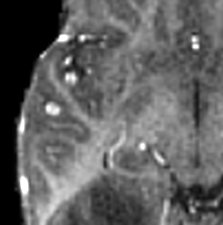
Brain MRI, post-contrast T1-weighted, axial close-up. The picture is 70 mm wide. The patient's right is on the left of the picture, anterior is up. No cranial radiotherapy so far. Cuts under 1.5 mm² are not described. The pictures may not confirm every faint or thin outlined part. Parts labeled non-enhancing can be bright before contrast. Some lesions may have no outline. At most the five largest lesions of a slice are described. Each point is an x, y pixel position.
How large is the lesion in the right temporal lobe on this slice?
About 6 × 5 mm.
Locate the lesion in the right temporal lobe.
(50, 108).